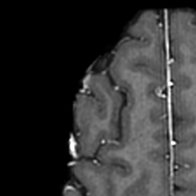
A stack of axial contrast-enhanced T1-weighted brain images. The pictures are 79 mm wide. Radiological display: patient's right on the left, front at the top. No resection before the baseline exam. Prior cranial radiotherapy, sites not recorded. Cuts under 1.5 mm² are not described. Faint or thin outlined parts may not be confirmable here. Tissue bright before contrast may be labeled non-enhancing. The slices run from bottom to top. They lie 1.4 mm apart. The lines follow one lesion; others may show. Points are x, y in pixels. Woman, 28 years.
Slice 1: the lesion has no outline here.
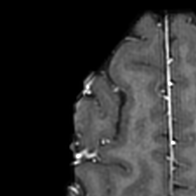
Slice 2: 12 mm long and up to 3 mm thick, faint, (79, 125).
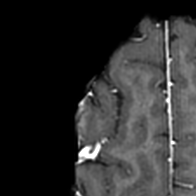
Slice 3: 17 mm long and up to 4 mm thick, (80, 127).
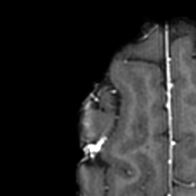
Slice 4: 18 mm long and up to 4 mm thick, (84, 110).
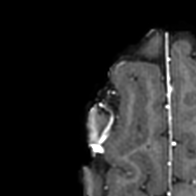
Slice 5: 16 mm long and up to 5 mm thick, (92, 123).
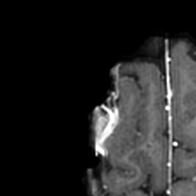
Slice 6: 17 × 12 mm, (101, 124).
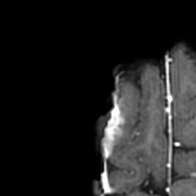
Slice 7: 26 × 8 mm, (114, 129).
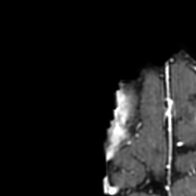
Slice 8: 30 × 10 mm, (119, 131).
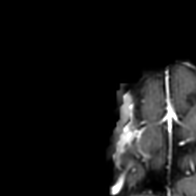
Slice 9: 27 × 8 mm, (130, 132).
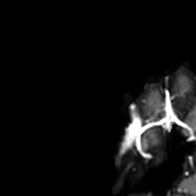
Slice 10: 22 mm long and up to 6 mm thick, (131, 133).
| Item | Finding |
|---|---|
| Lesion | thin, surface-based enhancing metastasis over the right frontal region |
| Size | 30 mm in the axial plane and 12 mm in height, 1.1 mL |